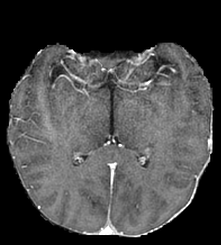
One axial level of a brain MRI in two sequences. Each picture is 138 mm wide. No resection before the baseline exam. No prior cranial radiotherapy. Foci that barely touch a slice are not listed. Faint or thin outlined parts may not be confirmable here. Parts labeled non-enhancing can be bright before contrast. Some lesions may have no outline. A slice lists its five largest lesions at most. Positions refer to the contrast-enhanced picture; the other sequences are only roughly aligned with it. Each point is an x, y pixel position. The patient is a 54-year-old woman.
Contrast-enhanced T1-weighted image.
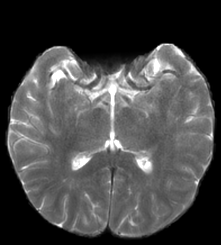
T2-weighted image.
Findings: In the right temporal region there is a lesion, 2 mm. Its enhancement is faint at this level. Position: (10, 116). Over the right frontotemporal region there is a plaque-like enhancing deposit, 29 mm from end to end in two parts. Location in the picture: parts at (26, 76) and (34, 59). Over the paramedian frontal region there is a thin, surface-based enhancing metastasis, 17 × 12 mm. It is faint on this slice. In the picture: (108, 61). A sheet-like enhancing lesion over the left cerebral hemisphere measures 100 mm from end to end in four parts. Position: largest parts at (121, 234) and (195, 189) and (211, 115).
Impression: Multiple brain metastases.